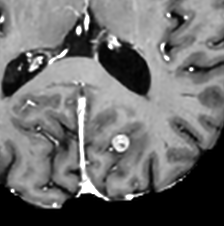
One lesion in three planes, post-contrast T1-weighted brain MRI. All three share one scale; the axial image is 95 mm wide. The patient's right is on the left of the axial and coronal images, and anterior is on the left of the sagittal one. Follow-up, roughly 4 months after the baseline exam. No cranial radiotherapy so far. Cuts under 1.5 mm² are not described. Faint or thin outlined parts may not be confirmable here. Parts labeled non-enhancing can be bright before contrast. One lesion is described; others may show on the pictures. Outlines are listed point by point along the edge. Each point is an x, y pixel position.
Axial: 9 × 8 mm, outline (120, 134) (130, 137) (130, 147) (121, 154) (111, 145) (111, 139).
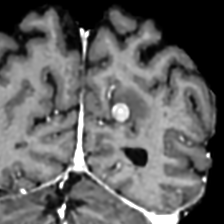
Coronal: 9 × 8 mm, outline (116, 102) (126, 102) (130, 109) (130, 116) (125, 122) (118, 122) (113, 118) (111, 108).
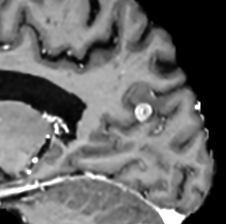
Sagittal: 9 × 8 mm, outline (138, 102) (148, 102) (154, 109) (146, 122) (139, 122) (133, 115).
- There is an enhancing lesion in the left parieto-occipital region.
- Overall size: 9 × 8 mm axially, 8 mm craniocaudally; volume 0.29 mL.